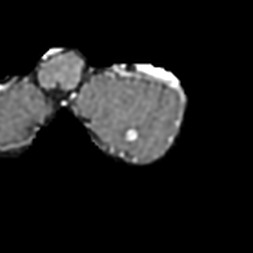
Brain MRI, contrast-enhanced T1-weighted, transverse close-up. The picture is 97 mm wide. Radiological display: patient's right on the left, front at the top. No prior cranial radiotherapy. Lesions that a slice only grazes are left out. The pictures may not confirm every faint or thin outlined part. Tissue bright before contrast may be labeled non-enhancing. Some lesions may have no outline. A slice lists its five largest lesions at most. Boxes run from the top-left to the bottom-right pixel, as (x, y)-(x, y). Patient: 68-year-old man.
- An enhancing lesion in the left cerebellar hemisphere measures 5 × 5 mm. Location in the picture: box (125, 129)-(137, 141).